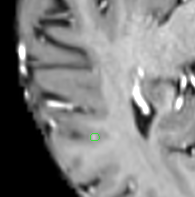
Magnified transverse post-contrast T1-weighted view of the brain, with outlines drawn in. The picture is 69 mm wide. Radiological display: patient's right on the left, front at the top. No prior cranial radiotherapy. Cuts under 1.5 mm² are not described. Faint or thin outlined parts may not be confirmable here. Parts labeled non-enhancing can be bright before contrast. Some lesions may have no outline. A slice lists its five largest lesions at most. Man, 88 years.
Green: tumor.
There is a lesion in the right temporal lobe, measuring 3 mm. It barely stands out from the surrounding brain here.